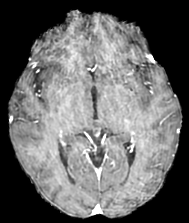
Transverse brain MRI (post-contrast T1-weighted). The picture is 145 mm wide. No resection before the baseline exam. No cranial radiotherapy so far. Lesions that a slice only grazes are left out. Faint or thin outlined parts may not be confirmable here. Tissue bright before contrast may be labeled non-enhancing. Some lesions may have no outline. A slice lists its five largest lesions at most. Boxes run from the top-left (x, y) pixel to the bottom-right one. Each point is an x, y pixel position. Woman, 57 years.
Findings: Over the right parieto-occipital region there is a plaque-like enhancing deposit, 43 mm from end to end in four parts. It barely stands out from the surrounding brain here. Position: largest parts at box (31, 177) to (34, 179) and (43, 194) and box (67, 213) to (72, 216).
Impression: Sheet-like enhancing lesion over the right parieto-occipital region.